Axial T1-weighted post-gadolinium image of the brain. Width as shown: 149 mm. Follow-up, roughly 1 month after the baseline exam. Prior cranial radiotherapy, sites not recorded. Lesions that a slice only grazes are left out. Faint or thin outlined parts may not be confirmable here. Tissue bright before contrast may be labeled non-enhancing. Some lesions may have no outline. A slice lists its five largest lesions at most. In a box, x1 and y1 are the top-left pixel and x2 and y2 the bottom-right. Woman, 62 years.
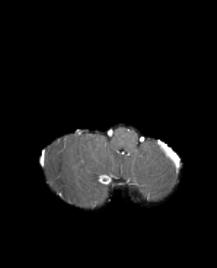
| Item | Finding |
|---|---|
| Lesion 1 | metastasis in the right cerebellar hemisphere, 10 × 8 mm, non-enhancing center; box x1=99 y1=174 x2=112 y2=185 |